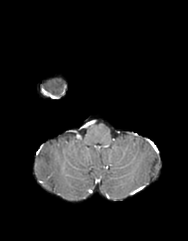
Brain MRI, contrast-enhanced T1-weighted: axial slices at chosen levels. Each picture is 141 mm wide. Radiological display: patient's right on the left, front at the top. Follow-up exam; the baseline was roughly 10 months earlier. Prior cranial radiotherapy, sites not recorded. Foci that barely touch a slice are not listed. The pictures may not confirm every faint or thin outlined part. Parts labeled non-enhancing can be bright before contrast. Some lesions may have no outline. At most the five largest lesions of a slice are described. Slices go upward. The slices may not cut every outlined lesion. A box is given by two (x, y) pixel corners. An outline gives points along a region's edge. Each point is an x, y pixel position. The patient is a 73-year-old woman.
Slice 1: No metastasis is outlined at this level.
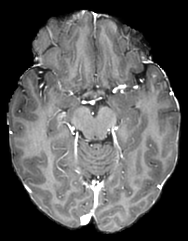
Slice 2: No metastasis recorded here.
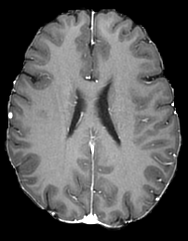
Slice 3: No metastasis is outlined at this level.
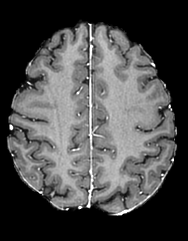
Slice 4: No metastasis recorded here.
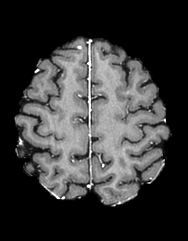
Slice 5: Enhancing nodule in the right frontal lobe, 4 mm, box (77, 46)-(82, 50).
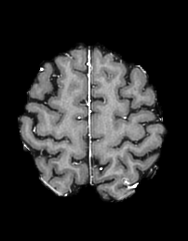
Slice 6: Enhancing nodule in the left parietal lobe, 8 × 6 mm, outline (124, 177) (130, 180) (130, 185) (124, 185) (121, 183) (121, 179).
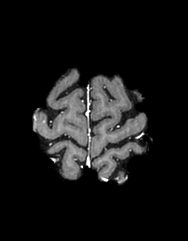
Slice 7: Enhancing lesion in the right frontal region, 4 mm, box (42, 119)-(46, 124).
Number of metastases: three; total tumor volume 0.17 mL. The largest by volume, 8 × 6 mm, is in the left parietal lobe.